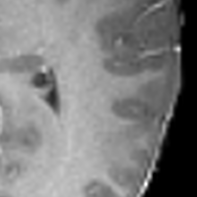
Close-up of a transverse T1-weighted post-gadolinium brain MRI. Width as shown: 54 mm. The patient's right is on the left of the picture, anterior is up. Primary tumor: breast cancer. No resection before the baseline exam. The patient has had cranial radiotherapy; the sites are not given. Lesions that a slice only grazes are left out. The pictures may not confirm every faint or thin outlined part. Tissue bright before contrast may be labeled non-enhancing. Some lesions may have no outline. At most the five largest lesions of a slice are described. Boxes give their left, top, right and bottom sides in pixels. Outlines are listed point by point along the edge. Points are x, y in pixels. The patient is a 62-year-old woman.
Findings: Over the left parieto-occipital region there is a plaque-like enhancing deposit, 8 × 2 mm in the part shown. Position: outline (149, 170) (153, 171) (153, 175) (151, 178) (149, 178) (147, 180) (147, 184) (145, 186) (145, 192) (142, 193) (140, 195) (140, 196) (136, 196) (136, 195) (139, 193) (140, 186) (145, 184) (145, 179) (147, 178) (147, 172). A lesion, 2 mm, lies in the left temporal lobe. It is faint on this slice. In the picture: box left=165, top=117, right=170, bottom=124.
Impression: Multiple brain metastases.